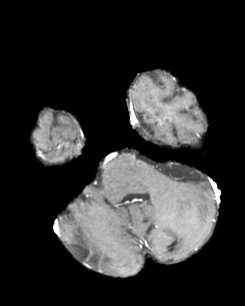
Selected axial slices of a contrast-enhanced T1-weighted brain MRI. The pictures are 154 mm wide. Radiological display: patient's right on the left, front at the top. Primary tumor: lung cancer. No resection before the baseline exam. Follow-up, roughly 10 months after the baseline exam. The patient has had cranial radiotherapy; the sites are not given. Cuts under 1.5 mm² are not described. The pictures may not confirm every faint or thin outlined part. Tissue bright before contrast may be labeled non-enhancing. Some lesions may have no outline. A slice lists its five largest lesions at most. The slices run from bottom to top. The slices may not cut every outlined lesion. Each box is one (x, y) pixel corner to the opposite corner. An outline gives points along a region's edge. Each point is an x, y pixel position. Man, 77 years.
Slice 1: No lesion marked on this slice.
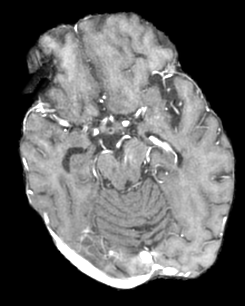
Slice 2: No metastasis recorded here.
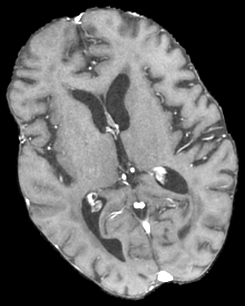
Slice 3: No metastasis recorded here.
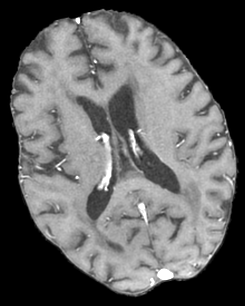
Slice 4: Enhancing metastasis in the left occipital lobe, 11 × 7 mm in four parts.
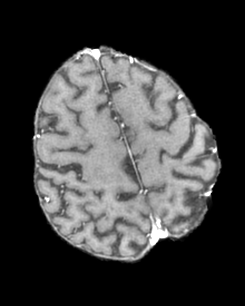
Slice 5: No metastasis is outlined at this level.
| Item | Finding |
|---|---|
| Metastasis | single, 11 × 7 mm in the left occipital lobe, 0.11 mL |